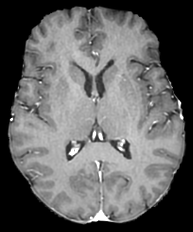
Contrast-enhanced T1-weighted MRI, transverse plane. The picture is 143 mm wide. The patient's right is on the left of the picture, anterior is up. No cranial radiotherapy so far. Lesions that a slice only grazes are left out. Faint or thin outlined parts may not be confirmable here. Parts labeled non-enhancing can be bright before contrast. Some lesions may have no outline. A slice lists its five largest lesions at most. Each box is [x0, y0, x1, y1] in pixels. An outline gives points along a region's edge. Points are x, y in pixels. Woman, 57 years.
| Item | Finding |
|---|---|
| Lesion 1 | thin, surface-based enhancing metastasis over the right temporoparietal region, 9 × 3 mm, faint; (17, 164) |
| Lesion 2 | plaque-like enhancing deposit over the right parieto-occipital region, 48 mm from end to end in three parts, faint; parts at (32, 188) and box [42, 200, 45, 203] and (78, 221) |
| Lesion 3 | sheet-like enhancing lesion over the left parieto-occipital region, 45 mm from end to end in four parts, faint; largest parts at outline 143,211 145,211 144,214 133,220 129,220 120,223 118,221 129,219 131,217 134,217 and (155, 202) and outline 165,191 167,191 164,194 |